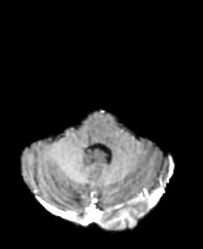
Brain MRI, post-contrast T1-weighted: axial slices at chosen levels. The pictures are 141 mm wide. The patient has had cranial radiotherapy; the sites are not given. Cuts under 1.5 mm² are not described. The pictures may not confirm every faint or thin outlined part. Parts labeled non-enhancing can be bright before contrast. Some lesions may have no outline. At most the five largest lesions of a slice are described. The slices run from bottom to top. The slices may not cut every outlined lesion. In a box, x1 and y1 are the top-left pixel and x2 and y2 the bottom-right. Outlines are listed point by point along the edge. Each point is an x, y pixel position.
Slice 1: No lesion marked on this slice.
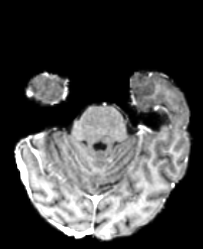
Slice 2: Enhancing nodule in the left medial cerebellum, 5 mm.
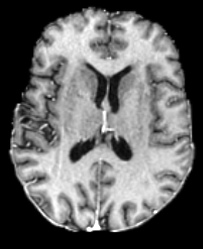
Slice 3: No metastasis is outlined at this level.
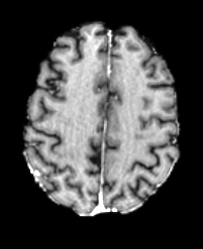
Slice 4: No metastasis recorded here.
- A single metastasis is outlined in the left medial cerebellum: 5 mm, 0.03 mL.